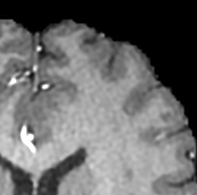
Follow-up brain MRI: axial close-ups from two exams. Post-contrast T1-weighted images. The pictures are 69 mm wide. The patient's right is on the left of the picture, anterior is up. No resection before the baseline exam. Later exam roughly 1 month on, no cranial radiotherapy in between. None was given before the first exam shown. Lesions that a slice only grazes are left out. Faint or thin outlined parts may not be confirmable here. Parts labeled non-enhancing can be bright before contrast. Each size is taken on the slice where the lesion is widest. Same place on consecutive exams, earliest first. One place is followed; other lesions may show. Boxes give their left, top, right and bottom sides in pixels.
First exam: no lesion outlined at this place.
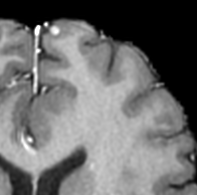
Second exam: 4 mm, 0.03 mL, box left=49, top=25, right=59, bottom=33.
Target: a metastasis in the paramedian frontal region. On the second exam, it was not there before and measures 4 mm.